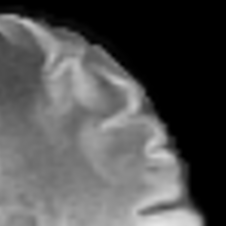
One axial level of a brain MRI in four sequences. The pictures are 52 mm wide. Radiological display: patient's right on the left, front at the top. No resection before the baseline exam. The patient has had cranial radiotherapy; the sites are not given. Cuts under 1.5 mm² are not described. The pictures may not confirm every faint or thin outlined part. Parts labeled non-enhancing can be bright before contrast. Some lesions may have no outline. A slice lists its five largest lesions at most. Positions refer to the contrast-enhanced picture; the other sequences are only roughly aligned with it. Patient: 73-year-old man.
Unenhanced T1-weighted image.
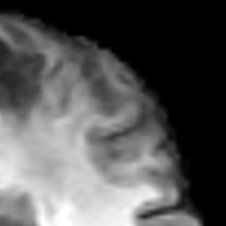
FLAIR image.
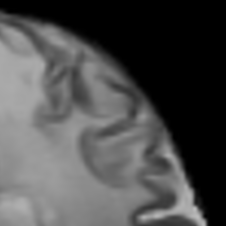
T2-weighted image.
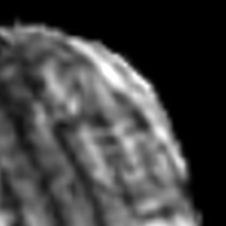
T1-weighted post-gadolinium image.
There is a thin, surface-based enhancing metastasis over the left frontal region, measuring 40 mm long and up to 4 mm thick.